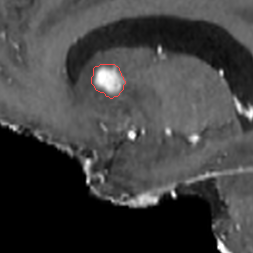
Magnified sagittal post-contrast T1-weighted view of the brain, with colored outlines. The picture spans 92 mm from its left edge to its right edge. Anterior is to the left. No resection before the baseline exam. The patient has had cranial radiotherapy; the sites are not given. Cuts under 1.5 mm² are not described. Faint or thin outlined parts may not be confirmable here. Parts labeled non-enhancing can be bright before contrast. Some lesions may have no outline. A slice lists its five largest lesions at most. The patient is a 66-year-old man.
Red: tumor.
Findings: An enhancing metastasis, 13 × 11 mm, lies in the left deep gray matter.